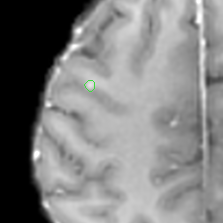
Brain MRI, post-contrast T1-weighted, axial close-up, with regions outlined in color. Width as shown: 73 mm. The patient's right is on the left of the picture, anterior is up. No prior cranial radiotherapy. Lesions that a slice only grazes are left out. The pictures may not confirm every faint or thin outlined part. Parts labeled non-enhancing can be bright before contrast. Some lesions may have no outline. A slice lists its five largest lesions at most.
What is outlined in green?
There is a faint lesion in the right frontal lobe, measuring 3 mm.